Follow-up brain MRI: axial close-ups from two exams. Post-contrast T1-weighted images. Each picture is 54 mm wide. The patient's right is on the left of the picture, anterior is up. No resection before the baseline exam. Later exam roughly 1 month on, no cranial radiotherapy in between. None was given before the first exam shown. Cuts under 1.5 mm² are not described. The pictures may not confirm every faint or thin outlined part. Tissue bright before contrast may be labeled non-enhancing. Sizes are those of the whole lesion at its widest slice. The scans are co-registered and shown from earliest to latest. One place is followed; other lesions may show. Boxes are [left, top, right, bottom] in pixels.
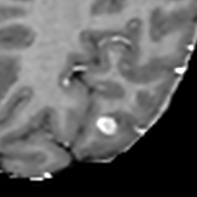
First exam: 7 × 6 mm, 0.12 mL, box [96, 116, 117, 135].
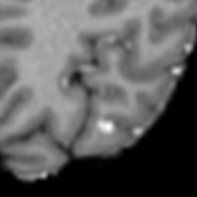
Second exam: 6 × 5 mm, 0.08 mL, box [96, 119, 117, 135].
- A metastasis in the left parieto-occipital region is followed.
- On the second exam, it measures 6 mm, previously 7 mm (volume 0.12 to 0.08 mL).